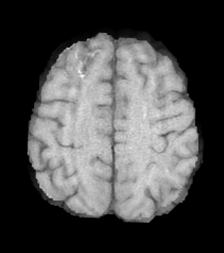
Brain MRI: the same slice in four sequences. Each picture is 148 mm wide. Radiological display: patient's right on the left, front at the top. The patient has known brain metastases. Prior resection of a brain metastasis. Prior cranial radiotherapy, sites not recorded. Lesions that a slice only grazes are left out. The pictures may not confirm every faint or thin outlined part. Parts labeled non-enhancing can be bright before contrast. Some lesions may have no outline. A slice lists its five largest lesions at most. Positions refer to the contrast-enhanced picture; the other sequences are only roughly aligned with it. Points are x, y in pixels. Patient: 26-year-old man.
Pre-contrast T1-weighted image.
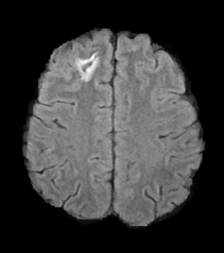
FLAIR image.
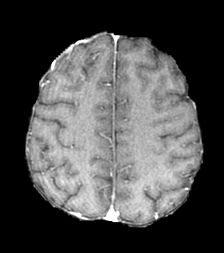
Contrast-enhanced T1-weighted image.
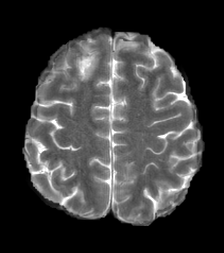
T2-weighted image.
There is a surgical cavity in the right frontal lobe, 13 × 7 mm on this slice. T2/FLAIR-bright signal of 19 × 10 mm, edema or treatment change, borders it. Position: (91, 64). Enhancement along the surgical cavity, 9 × 4 mm in three parts, lies in the right frontal lobe. Its enhancement is faint at this level. The bright signal around the cavity reaches it. Position: parts at (77, 68) and (79, 73) and (83, 78). Enhancing tissue at the cavity margin, 6 × 2 mm, lies in the right frontal lobe. It is faint on this slice. The bright signal around the cavity reaches it. In the picture: (94, 56).